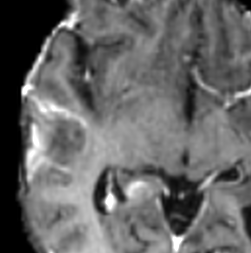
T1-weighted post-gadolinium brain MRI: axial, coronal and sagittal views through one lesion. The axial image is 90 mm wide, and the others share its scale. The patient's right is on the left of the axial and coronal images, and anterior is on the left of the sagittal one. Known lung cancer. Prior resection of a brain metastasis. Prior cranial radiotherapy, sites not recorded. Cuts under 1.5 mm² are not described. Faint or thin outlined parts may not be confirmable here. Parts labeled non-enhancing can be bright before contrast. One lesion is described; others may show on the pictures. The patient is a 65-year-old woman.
Axial: 22 mm long and up to 5 mm thick.
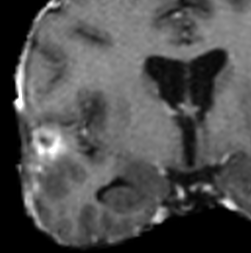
Coronal: 14 × 12 mm.
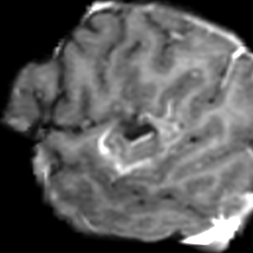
Sagittal: 18 mm long and up to 4 mm thick.
The images show enhancing tissue at the cavity margin in the right frontotemporal region. It extends over 22 mm in the axial plane and 19 mm in height; volume 0.75 mL.